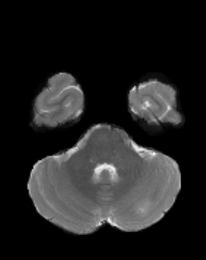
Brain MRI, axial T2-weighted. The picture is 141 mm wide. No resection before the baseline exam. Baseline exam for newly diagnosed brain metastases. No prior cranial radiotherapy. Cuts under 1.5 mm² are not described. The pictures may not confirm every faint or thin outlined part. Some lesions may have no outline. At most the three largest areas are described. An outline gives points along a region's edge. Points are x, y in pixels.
Findings: Edema of 13 × 8 mm surrounds a 7 × 7 mm lesion in the left cerebellar hemisphere. Extent of the bright signal: outline (143, 199) (150, 199) (151, 207) (146, 204) (141, 204) (140, 205) (141, 210) (147, 212) (145, 215) (140, 216) (138, 215) (136, 209) (137, 205) (139, 204).
Impression: Perilesional edema.